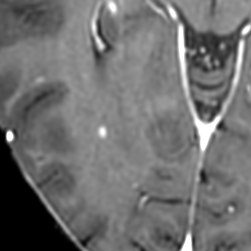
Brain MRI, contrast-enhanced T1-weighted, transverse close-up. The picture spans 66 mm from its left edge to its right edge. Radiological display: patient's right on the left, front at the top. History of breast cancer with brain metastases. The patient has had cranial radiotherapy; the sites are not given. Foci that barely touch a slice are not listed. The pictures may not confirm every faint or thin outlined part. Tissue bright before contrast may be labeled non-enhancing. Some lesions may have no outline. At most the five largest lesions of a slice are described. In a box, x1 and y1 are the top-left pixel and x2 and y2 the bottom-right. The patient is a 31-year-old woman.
There is a lesion in the right temporal lobe, measuring 2 mm. Its enhancement is faint at this level. In the picture: box x1=36 y1=76 x2=43 y2=85. In the right cerebral hemisphere there is an enhancing nodule, 4 mm. Location in the picture: box x1=95 y1=125 x2=106 y2=138.